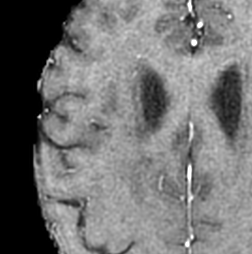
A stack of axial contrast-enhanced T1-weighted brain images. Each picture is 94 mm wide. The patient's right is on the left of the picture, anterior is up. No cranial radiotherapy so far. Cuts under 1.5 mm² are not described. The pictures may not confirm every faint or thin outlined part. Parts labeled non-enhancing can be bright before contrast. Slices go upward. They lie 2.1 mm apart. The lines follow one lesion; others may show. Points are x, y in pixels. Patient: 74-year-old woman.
Slice 1: the lesion has no outline here.
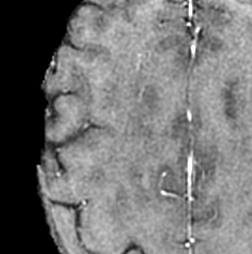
Slice 2: 6 × 4 mm, faint, (145, 180).
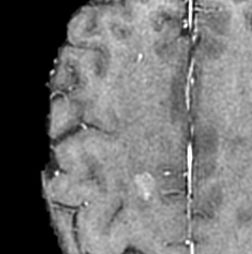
Slice 3: 11 × 8 mm, (145, 183).
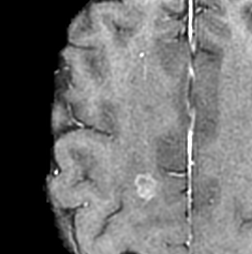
Slice 4: 11 × 9 mm, with a non-enhancing core, (145, 184).
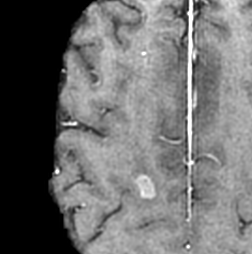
Slice 5: 11 × 8 mm, (144, 184).
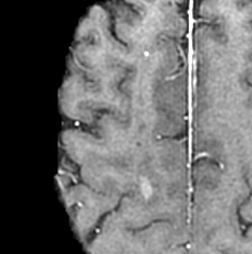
Slice 6: 10 × 6 mm, (145, 184).
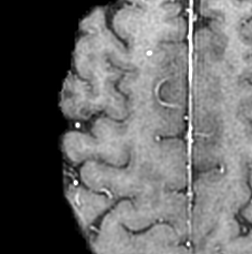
Slice 7: 3 mm, faint, (148, 188).
There is a metastasis in the right frontal lobe. It measures 11 × 9 mm in the axial plane and 13 mm in total height, with a volume of 0.48 mL.